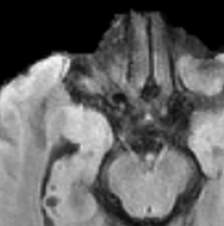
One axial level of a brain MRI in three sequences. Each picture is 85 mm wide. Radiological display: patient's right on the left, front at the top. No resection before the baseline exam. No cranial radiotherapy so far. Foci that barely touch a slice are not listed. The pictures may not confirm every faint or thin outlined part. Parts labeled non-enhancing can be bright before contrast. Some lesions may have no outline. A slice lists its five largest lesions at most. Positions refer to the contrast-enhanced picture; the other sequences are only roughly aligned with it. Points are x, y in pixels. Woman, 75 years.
FLAIR image.
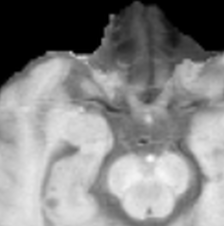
Pre-contrast T1-weighted image.
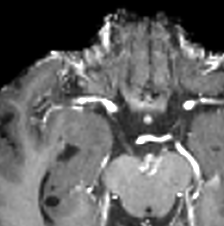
Post-contrast T1-weighted image.
A sheet-like enhancing lesion over the right frontotemporal region measures 3 mm. Its enhancement is faint at this level. Position: (33, 120). A poorly enhancing lesion in the right temporal lobe measures 9 × 3 mm in two parts. Location in the picture: parts at (38, 99) and (48, 92). Near the midline there is a metastasis, 10 × 9 mm. In the picture: (150, 165). An enhancing nodule, 2 mm in the part shown, lies in the left posterior fossa. Position: (171, 224).